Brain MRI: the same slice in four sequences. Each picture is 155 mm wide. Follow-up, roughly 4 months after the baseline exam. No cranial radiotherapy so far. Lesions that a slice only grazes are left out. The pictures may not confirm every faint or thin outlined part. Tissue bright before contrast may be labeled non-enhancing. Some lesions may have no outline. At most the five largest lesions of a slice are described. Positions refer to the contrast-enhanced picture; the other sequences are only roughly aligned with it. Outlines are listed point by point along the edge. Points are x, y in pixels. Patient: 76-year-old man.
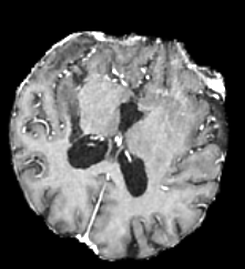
T1-weighted post-gadolinium image.
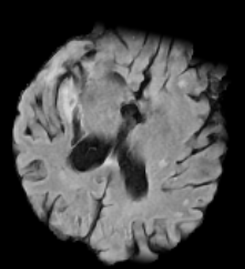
T2 FLAIR image.
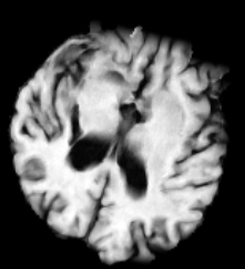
Unenhanced T1-weighted image.
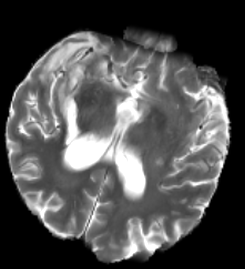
T2-weighted image.
A resection cavity of 18 × 14 mm lies in the right cerebral hemisphere. T2/FLAIR-bright signal of 37 × 13 mm, edema or treatment change, borders it. Position: outline 74,61 81,61 82,65 86,67 84,70 87,72 85,82 81,87 75,87 72,85 71,73 68,72 64,65 67,63 73,63, leaving out outline 73,66 78,67 79,69 81,70 82,74 79,74 78,72 75,72 72,69. Enhancement along the surgical cavity, 8 × 4 mm, lies in the right cerebral hemisphere. Its enhancement is faint at this level. The bright signal around the cavity reaches it. Position: outline 75,65 76,66 77,66 80,70 81,70 82,74 79,74 77,72 74,72 74,71 73,70 72,70 72,69 71,67.